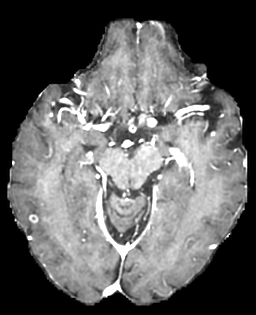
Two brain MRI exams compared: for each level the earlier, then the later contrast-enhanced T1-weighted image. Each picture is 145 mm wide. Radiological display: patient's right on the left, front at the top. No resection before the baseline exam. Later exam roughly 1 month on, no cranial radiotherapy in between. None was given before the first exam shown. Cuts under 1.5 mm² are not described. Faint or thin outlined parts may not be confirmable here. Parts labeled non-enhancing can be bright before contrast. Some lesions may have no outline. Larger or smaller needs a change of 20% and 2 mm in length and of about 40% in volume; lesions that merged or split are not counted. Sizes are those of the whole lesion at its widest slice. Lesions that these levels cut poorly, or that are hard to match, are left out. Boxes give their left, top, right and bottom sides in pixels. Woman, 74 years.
Level 1, earlier: lesion in the right temporal lobe, 7 mm, box left=28, top=214, right=40, bottom=224.
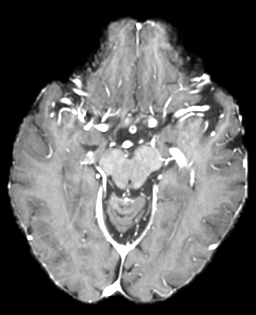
Level 1, later: the lesion in the right temporal lobe is not outlined any more (7 mm before).
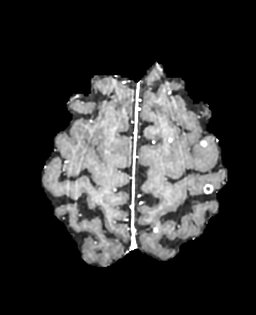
Level 2, earlier: lesion in the left frontoparietal region, 7 mm, box left=203, top=184, right=214, bottom=194; lesion in the left parietal lobe, 5 mm, box left=153, top=227, right=158, bottom=234; lesion in the left frontal lobe, 5 mm, box left=200, top=140, right=208, bottom=147; lesion in the left frontal lobe, 4 mm, box left=169, top=137, right=173, bottom=143.
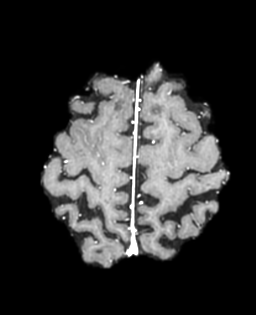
Level 2, later: the lesion in the left frontoparietal region is not outlined any more (7 mm before); the lesion in the left parietal lobe is no longer outlined (previously 5 mm); the lesion in the left frontal lobe is not outlined any more (5 mm before); the lesion in the left frontal lobe is not outlined any more (4 mm before).
Findings: Among the lesions described: five no longer outlined.